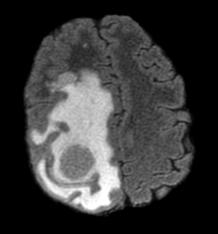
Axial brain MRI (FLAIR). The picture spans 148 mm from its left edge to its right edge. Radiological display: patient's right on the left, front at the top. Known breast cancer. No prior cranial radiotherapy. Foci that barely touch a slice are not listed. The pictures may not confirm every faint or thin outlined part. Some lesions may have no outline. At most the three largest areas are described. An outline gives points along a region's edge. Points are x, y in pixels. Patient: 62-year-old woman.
- Edema of 96 × 60 mm surrounds a 33 × 28 mm lesion in the right frontoparietal region. Extent of the bright signal: outline (81, 70) (97, 73) (102, 85) (112, 93) (113, 112) (108, 120) (113, 148) (111, 161) (118, 166) (122, 184) (113, 195) (111, 206) (96, 211) (74, 206) (45, 188) (36, 171) (37, 159) (45, 149) (33, 144) (30, 138) (33, 129) (40, 132) (45, 129) (45, 115) (66, 96) (60, 89) (77, 81), leaving out outline (55, 133) (57, 133) (57, 136) (56, 136) (53, 139) (49, 140) (49, 136) and outline (73, 135) (92, 149) (97, 167) (85, 181) (68, 183) (58, 177) (56, 159) (59, 149).